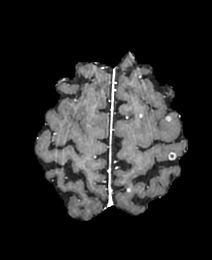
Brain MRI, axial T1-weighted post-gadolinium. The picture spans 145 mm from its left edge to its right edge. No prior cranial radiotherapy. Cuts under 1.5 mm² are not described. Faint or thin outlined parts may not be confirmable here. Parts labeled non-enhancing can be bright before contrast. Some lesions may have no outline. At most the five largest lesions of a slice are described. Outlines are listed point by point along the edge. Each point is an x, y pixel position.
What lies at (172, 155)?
An enhancing nodule, 7 × 6 mm, lies in the left frontoparietal region.
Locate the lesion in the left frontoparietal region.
Outline (170, 151) (176, 153) (176, 161) (167, 159).